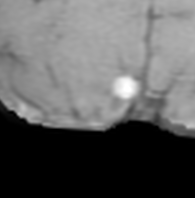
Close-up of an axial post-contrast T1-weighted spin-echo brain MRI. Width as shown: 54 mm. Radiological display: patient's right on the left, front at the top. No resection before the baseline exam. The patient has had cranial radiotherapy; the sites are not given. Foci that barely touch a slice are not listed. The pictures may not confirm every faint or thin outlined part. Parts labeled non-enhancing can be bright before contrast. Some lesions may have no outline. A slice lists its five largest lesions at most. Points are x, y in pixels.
Findings: An enhancing nodule, 8 × 7 mm, lies in the right parieto-occipital region. Position: (124, 95).
Impression: Enhancing metastasis in the right parieto-occipital region.